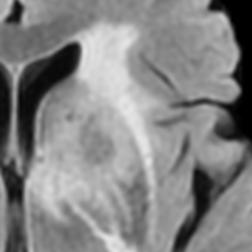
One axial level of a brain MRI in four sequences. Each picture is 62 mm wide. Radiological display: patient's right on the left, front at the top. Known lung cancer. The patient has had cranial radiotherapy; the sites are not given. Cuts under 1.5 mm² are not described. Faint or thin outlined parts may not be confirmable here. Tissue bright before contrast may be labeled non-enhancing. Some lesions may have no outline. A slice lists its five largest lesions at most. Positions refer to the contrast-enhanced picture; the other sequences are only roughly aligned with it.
FLAIR image.
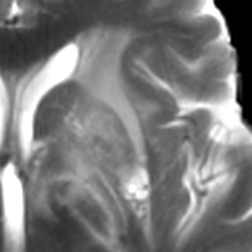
T2-weighted image.
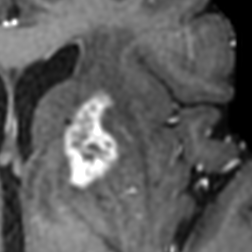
T1-weighted post-gadolinium image.
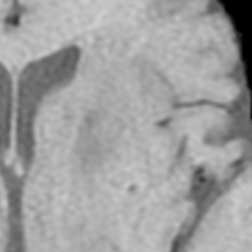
Unenhanced T1-weighted image.
Findings: An enhancing mass in the left deep gray matter measures 26 × 15 mm. It has a non-enhancing center. Surrounding edema measures 57 × 35 mm on this slice.
Impression: Enhancing mass in the left deep gray matter.